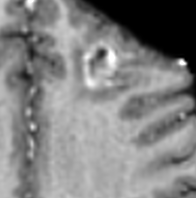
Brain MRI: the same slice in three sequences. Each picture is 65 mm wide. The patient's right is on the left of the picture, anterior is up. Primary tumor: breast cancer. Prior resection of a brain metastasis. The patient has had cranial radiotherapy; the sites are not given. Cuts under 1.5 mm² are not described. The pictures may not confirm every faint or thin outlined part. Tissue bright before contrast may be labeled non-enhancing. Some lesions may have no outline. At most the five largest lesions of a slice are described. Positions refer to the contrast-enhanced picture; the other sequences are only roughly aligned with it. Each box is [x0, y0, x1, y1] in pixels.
Contrast-enhanced T1-weighted image.
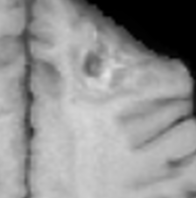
Unenhanced T1-weighted image.
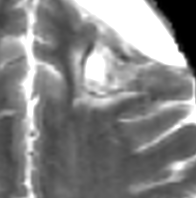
T2-weighted image.
There is a surgical cavity in the left frontal lobe, 19 × 18 mm on this slice. T2/FLAIR-bright signal of 29 × 20 mm, edema or treatment change, borders it. Position: box [88, 43, 141, 100]. Enhancing tissue at the cavity margin in the left frontal lobe measures 16 × 11 mm in two parts. It lies within the bright signal around the cavity. Position: parts at box [81, 46, 103, 88] and box [109, 50, 120, 67].